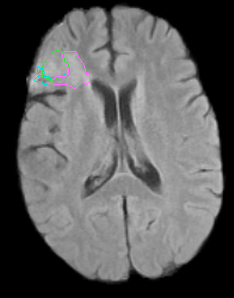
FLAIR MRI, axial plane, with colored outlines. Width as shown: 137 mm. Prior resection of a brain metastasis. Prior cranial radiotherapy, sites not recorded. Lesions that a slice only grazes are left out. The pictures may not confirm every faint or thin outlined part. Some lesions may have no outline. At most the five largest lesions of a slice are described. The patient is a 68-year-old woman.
Cyan: tumor; green: surgical cavity; magenta: edema.
Findings: Postoperative cavity in the right frontal lobe, 18 × 16 mm. T2/FLAIR-bright signal of 23 × 22 mm, edema or treatment change, borders it. There is outlined tumor tissue in the right frontal lobe, measuring 19 × 11 mm in three parts. It lies within the bright signal around the cavity.